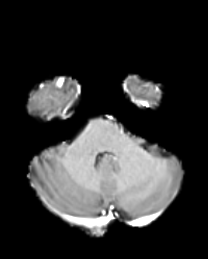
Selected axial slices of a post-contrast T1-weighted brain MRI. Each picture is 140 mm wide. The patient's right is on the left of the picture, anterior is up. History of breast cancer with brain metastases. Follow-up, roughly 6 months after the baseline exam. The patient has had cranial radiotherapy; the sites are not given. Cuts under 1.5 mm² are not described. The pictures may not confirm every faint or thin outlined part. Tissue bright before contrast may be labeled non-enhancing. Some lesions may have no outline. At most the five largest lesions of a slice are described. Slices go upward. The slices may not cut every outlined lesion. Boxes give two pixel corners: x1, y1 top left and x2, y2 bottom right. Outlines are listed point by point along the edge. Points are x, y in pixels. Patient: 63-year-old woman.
Slice 1: Sheet-like enhancing lesion on the right, 49 × 10 mm, (93, 227).
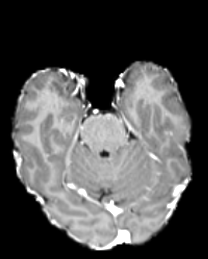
Slice 2: Thin, surface-based enhancing metastasis on the right, 76 mm long and up to 4 mm thick, (17, 157); sheet-like enhancing lesion over the right frontotemporal region, 33 mm from end to end in two parts, parts at (21, 97) and (39, 72).
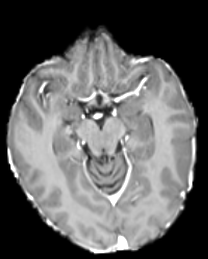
Slice 3: Thin, surface-based enhancing metastasis on the right, 93 mm from end to end in four parts, largest parts at (9, 154) and (27, 192) and (45, 219); plaque-like enhancing deposit over the right frontotemporal region, 58 mm long and up to 4 mm thick, (47, 61); sheet-like enhancing lesion over the left cerebral hemisphere, 46 mm from end to end in two parts, parts at (168, 67) and (184, 95).
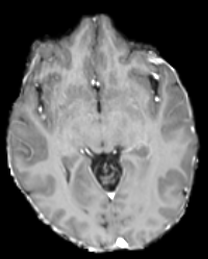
Slice 4: Plaque-like enhancing deposit on the right, 94 mm from end to end in four parts, largest parts at (9, 163) and (18, 185) and (73, 239); plaque-like enhancing deposit over the left cerebral hemisphere, 40 mm long and up to 4 mm thick, (160, 60).
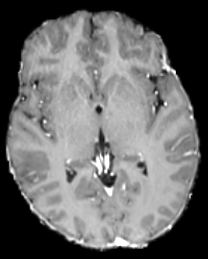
Slice 5: Thin, surface-based enhancing metastasis on the right, 84 mm from end to end in two parts, parts at (11, 168) and (79, 241); thin, surface-based enhancing metastasis over the left cerebral hemisphere, 38 mm long and up to 7 mm thick, (164, 61).
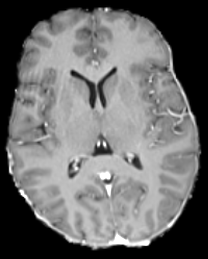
Slice 6: Sheet-like enhancing lesion on the right, 85 mm from end to end in three parts, parts at (10, 157) and (43, 217) and (83, 242); thin, surface-based enhancing metastasis over the left cerebral hemisphere, 135 mm from end to end in two parts, parts at (185, 199) and (185, 101).
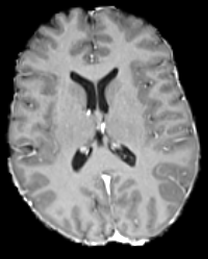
Slice 7: Thin, surface-based enhancing metastasis on the right, 72 mm long and up to 4 mm thick, (11, 170); sheet-like enhancing lesion over the left cerebral hemisphere, 133 mm long and up to 4 mm thick, (186, 105).
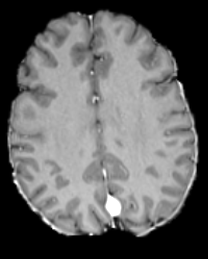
Slice 8: Plaque-like enhancing deposit on the right, 61 mm from end to end in two parts, parts at (14, 172) and (57, 228); sheet-like enhancing lesion over the left cerebral hemisphere, 127 mm from end to end in two parts, parts at (194, 133) and (169, 53).
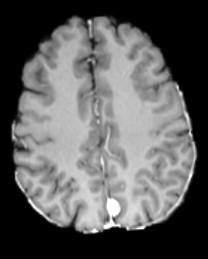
Slice 9: Sheet-like enhancing lesion on the right, 36 mm from end to end in two parts, parts at (22, 188) and (42, 213); lesion in the right parieto-occipital region, 3 mm, (56, 223); plaque-like enhancing deposit over the left cerebral hemisphere, 101 mm from end to end in three parts, parts at (165, 215) and (177, 86) and (187, 119).
Findings: Number of metastases: four; total tumor volume 28 mL. The largest by volume lies on the right and measures 94 × 18 mm.
Impression: Multiple brain metastases.